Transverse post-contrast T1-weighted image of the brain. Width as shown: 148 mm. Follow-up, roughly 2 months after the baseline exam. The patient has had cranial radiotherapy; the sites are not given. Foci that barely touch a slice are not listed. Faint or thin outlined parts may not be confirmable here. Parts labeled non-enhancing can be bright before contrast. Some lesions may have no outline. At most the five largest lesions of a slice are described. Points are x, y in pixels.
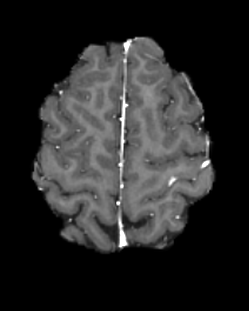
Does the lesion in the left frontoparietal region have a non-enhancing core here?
No non-enhancing core is outlined in it.
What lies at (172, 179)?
In the left frontoparietal region there is an enhancing lesion, 9 × 4 mm.